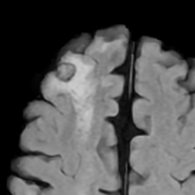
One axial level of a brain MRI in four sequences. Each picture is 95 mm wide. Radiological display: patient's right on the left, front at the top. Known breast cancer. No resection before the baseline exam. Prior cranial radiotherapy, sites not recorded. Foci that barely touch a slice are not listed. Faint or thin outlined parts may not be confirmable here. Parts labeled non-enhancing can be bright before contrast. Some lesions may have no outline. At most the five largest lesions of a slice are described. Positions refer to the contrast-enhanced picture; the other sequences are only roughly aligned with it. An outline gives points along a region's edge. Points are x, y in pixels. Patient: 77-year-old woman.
T2 FLAIR image.
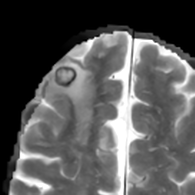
T2-weighted image.
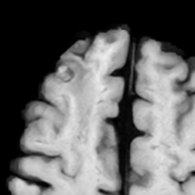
Pre-contrast T1-weighted image.
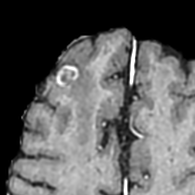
Post-contrast T1-weighted image.
{"lesion 1": "enhancing lesion in the right frontal lobe, 13 × 10 mm, rim-enhancing, edema 38 × 23 mm; outline 65,64 71,64 74,67 77,67 79,70 79,78 76,81 61,87 57,84 56,77 59,68 63,67"}